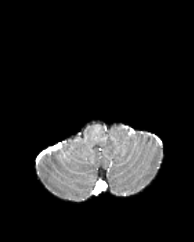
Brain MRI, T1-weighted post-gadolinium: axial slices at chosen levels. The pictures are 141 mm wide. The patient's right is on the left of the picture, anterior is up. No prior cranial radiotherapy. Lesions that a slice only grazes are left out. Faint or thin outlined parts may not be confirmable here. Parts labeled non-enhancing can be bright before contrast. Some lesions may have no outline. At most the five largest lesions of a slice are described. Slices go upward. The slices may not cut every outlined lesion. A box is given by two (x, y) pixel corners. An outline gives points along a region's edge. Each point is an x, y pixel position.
Slice 1: No lesion marked on this slice.
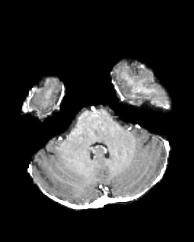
Slice 2: No metastasis is outlined at this level.
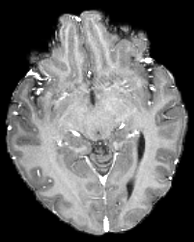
Slice 3: No metastasis is outlined at this level.
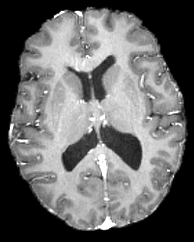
Slice 4: Faint lesion in the right parieto-occipital region, 3 mm, box (64, 196)-(68, 198).
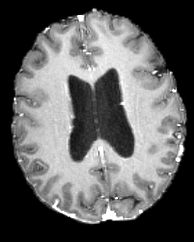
Slice 5: Enhancing metastasis in the left parietal lobe, 5 × 4 mm.
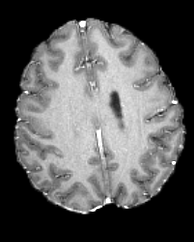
Slice 6: Lesion in the right frontoparietal region, 7 × 7 mm, outline (68, 129) (76, 129) (76, 135) (68, 135); poorly enhancing lesion in the left frontoparietal region, 8 × 4 mm, outline (161, 106) (166, 106) (166, 109) (164, 109) (161, 112) (157, 112) (158, 109) (160, 109) (161, 108).
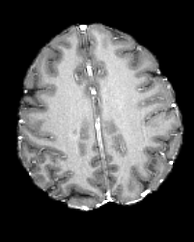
Slice 7: Lesion in the right frontoparietal region, 10 × 8 mm.
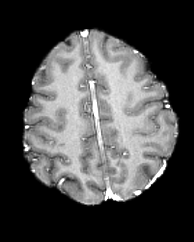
Slice 8: No metastasis is outlined at this level.
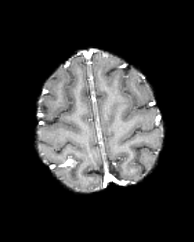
Slice 9: Metastatic lesion in the right parietal lobe, 14 × 7 mm.
Five metastases are outlined on this exam, with a total volume of 1.0 mL. The largest by volume lies in the right parietal lobe and measures 14 × 7 mm.